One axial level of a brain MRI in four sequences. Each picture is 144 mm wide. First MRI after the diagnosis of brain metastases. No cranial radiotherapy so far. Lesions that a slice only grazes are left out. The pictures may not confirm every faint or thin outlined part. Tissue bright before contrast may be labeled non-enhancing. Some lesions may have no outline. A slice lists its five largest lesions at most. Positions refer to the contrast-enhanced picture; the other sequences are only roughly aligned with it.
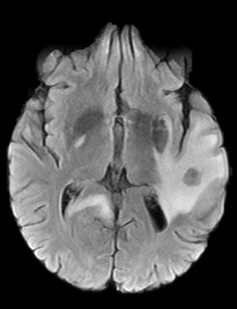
FLAIR image.
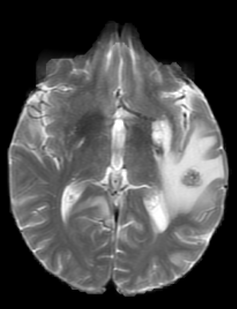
T2-weighted image.
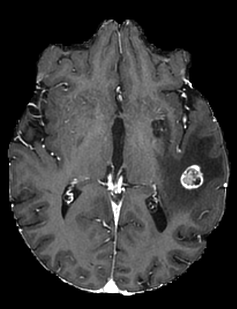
Post-contrast T1-weighted image.
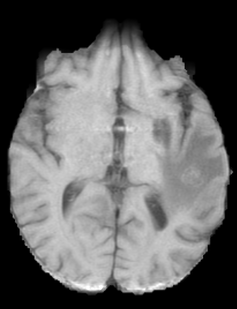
Unenhanced T1-weighted image.
{"lesion 1": "enhancing lesion in the left temporal lobe, 17 × 15 mm, non-enhancing center, edema 65 × 47 mm"}